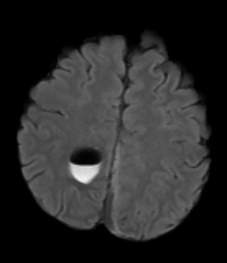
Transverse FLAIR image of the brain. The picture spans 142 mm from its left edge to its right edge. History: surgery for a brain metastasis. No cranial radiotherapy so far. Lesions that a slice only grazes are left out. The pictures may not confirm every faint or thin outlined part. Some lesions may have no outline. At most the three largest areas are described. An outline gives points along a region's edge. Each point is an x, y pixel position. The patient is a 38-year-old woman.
Bright signal of 21 × 16 mm borders the surgical cavity in the right cerebral hemisphere. Extent of the bright signal: outline (68, 163) (71, 163) (73, 170) (85, 180) (87, 180) (91, 176) (93, 176) (94, 174) (95, 174) (98, 171) (99, 169) (99, 163) (101, 163) (101, 172) (97, 176) (97, 177) (96, 177) (94, 180) (91, 182) (90, 184) (82, 184) (81, 183) (79, 183) (76, 180) (74, 180) (71, 177) (71, 175) (68, 172).